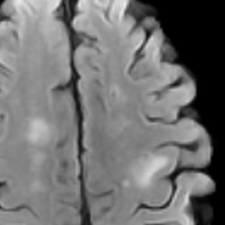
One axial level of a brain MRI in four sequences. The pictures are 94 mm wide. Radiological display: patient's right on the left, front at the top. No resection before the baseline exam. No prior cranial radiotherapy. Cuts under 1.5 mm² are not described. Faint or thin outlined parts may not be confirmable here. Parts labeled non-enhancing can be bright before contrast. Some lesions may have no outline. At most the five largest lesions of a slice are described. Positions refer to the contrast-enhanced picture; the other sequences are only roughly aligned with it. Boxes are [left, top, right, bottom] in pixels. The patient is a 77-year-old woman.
FLAIR image.
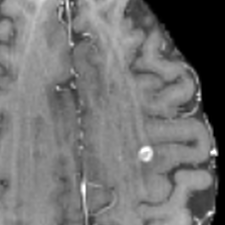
T1-weighted post-gadolinium image.
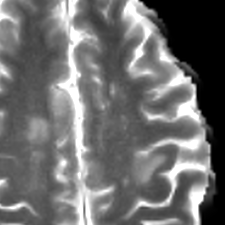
T2-weighted image.
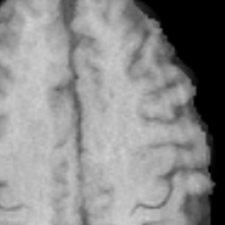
Pre-contrast T1-weighted image.
Findings: A metastasis, 8 × 7 mm, lies in the left frontal lobe. Surrounding edema measures 17 × 11 mm on this slice. In the picture: box [138, 146, 153, 163].
Impression: Enhancing nodule in the left frontal lobe.